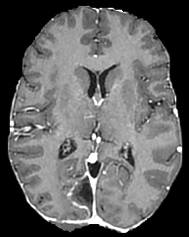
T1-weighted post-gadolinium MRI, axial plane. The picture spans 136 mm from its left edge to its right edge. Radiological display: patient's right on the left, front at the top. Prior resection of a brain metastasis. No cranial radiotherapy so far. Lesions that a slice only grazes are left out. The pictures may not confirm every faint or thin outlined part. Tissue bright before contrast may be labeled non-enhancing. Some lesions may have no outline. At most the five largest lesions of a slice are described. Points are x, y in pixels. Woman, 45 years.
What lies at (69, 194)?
In the right parieto-occipital region there is enhancing tissue at the cavity margin, 33 × 16 mm in three parts.